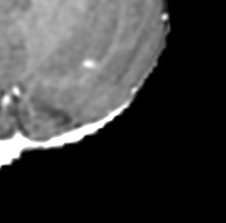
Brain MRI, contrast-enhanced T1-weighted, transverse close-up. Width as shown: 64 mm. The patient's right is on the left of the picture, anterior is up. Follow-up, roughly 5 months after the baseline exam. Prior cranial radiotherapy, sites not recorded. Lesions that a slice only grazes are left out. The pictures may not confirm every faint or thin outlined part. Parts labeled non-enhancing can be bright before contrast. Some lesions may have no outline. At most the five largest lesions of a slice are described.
{"lesion 1": "enhancing metastasis in the left cerebellar hemisphere, 5 mm"}